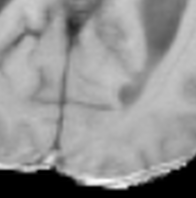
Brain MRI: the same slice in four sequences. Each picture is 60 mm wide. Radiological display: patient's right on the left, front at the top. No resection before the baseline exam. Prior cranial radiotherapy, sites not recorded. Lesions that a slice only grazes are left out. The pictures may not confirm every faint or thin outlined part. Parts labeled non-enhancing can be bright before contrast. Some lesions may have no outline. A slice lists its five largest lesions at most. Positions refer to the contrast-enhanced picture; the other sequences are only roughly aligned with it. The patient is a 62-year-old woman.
Pre-contrast T1-weighted image.
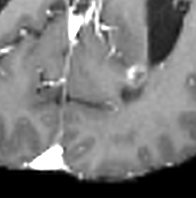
T1-weighted post-gadolinium image.
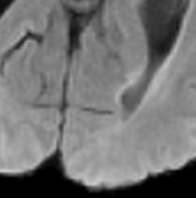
FLAIR image.
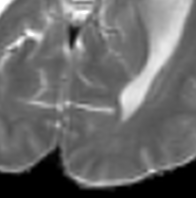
T2-weighted image.
An enhancing lesion, 8 × 7 mm, lies in the left occipital lobe.